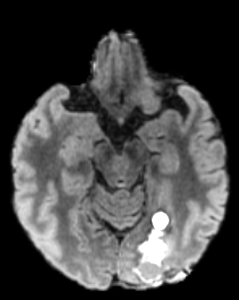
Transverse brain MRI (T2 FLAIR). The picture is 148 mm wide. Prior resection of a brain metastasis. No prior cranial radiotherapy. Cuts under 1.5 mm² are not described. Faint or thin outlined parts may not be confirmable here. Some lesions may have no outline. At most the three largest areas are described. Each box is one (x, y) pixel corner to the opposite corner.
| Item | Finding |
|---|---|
| Edema 1 | 23 × 10 mm near the tentorium on the left; box (163, 235) to (175, 272) |
| Edema 2 | 17 × 11 mm; box (121, 260) to (139, 283) |